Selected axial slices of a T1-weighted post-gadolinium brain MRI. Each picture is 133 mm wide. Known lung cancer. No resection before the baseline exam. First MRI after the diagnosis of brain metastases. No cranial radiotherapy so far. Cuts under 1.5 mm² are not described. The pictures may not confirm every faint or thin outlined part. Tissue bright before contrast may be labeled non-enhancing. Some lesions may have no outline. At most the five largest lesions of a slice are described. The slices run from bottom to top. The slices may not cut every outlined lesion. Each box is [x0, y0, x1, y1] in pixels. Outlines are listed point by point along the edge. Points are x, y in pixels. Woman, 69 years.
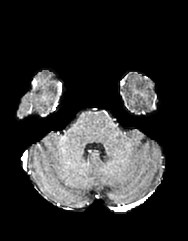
Slice 1: No metastasis recorded here.
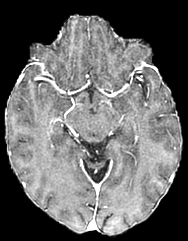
Slice 2: No metastasis is outlined at this level.
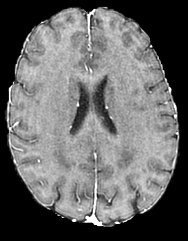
Slice 3: Enhancing metastasis in the right parieto-occipital region, 4 mm, box [78, 209, 83, 211].
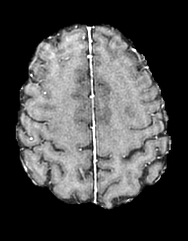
Slice 4: No lesion marked on this slice.
- One metastasis of 4 mm (0.01 mL) lies in the right parieto-occipital region.